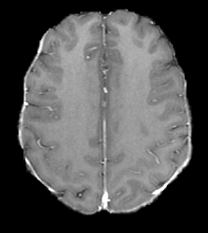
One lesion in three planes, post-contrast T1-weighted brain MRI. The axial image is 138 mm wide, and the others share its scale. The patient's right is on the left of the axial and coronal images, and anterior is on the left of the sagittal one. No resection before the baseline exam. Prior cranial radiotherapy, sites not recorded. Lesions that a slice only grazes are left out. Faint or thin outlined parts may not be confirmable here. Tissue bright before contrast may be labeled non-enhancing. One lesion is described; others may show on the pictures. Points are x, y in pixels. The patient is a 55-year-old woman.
Axial: 101 mm from end to end in two parts, parts at (184, 163) and (183, 77).
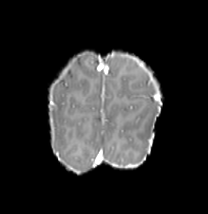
Coronal: 78 mm from end to end in two parts, parts at (156, 97) and (150, 141).
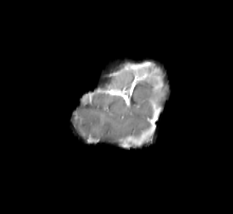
Sagittal: 58 mm from end to end in four parts, largest parts at (89, 97) and (99, 90) and (157, 73).
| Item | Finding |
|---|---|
| Lesion | thin, surface-based enhancing metastasis over the left cerebral hemisphere |
| Size | 101 mm in the axial plane and 112 mm in height, 19 mL |